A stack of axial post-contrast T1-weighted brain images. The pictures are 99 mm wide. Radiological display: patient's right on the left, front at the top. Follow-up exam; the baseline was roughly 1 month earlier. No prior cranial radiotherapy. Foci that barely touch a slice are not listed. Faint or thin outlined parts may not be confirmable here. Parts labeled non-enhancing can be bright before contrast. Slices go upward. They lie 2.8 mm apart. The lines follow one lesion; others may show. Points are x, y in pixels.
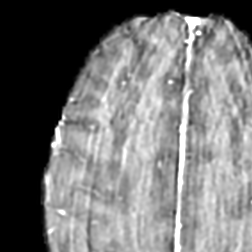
Slice 1: the lesion has no outline here.
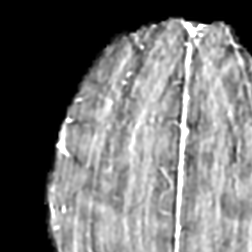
Slice 2: 10 × 5 mm in two parts, parts at (109, 170) and (103, 183).
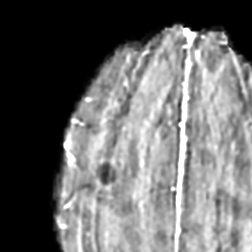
Slice 3: 14 × 11 mm, with a non-enhancing core, (106, 174).
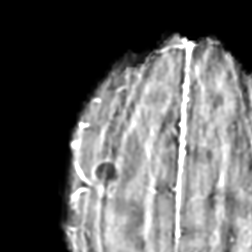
Slice 4: 15 × 13 mm, with a non-enhancing core, (106, 174).
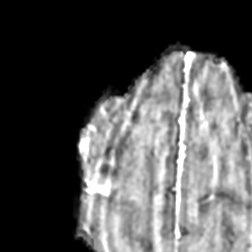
Slice 5: 14 × 12 mm, with a non-enhancing core, (103, 172).
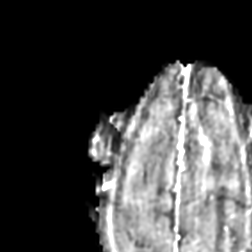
Slice 6: 6 × 4 mm in two parts, parts at (103, 175) and (114, 174).
The images show a centrally non-enhancing metastasis in the right frontal lobe. It measures 15 × 13 mm in the axial plane and 13 mm in total height, with a volume of 1.0 mL. The non-enhancing core makes up 41% of its volume.